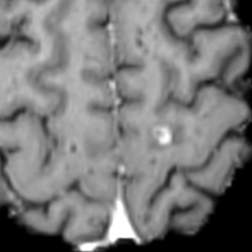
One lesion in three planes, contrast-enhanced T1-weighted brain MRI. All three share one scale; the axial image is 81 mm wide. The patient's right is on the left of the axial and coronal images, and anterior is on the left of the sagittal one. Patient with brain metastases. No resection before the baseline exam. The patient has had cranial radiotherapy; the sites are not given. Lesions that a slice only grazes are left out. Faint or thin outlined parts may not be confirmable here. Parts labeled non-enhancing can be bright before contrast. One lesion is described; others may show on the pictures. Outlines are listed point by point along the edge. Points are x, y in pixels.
Axial: 8 × 7 mm, outline (160, 124) (170, 125) (173, 132) (171, 144) (160, 146) (151, 133) (152, 128).
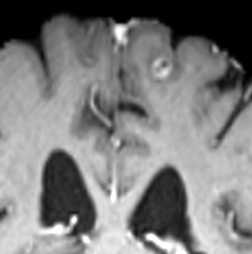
Coronal: 8 × 7 mm, outline (157, 58) (166, 58) (172, 65) (172, 72) (163, 82) (149, 70).
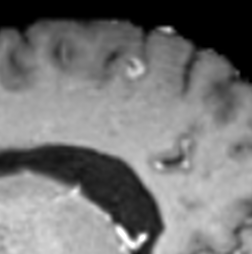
Sagittal: 8 × 7 mm, outline (130, 58) (142, 60) (146, 68) (145, 75) (134, 81) (124, 75) (126, 62).
Findings: The images show an enhancing lesion in the left frontoparietal region. It measures 8 × 7 mm in the axial plane and 7 mm in total height, with a volume of 0.18 mL.